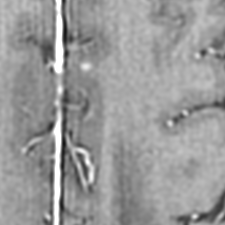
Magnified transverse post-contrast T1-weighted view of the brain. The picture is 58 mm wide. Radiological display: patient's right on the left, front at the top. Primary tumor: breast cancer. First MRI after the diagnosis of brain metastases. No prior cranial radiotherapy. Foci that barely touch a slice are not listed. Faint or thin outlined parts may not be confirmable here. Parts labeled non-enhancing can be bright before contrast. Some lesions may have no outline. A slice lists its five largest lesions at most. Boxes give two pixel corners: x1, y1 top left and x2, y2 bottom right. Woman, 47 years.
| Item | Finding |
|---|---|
| Lesion 1 | enhancing lesion in the left frontal lobe, 4 mm; box x1=80 y1=61 x2=94 y2=75 |